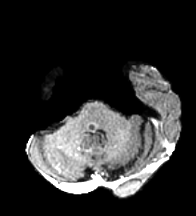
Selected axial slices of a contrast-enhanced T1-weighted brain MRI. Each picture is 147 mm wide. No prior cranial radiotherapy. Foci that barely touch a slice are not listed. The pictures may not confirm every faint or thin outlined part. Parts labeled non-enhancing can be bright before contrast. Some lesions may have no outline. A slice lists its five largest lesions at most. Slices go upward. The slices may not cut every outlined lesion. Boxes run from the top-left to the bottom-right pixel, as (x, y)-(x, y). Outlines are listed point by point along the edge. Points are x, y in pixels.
Slice 1: Enhancing lesion in the brainstem, 10 × 8 mm, outline (88, 123) (96, 123) (99, 126) (95, 132) (89, 132) (87, 130).
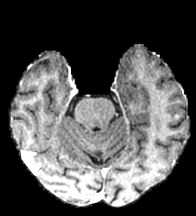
Slice 2: Enhancing nodule in the left temporal lobe, 5 × 4 mm, outline (175, 114) (178, 114) (180, 116) (179, 120) (177, 120) (177, 119) (175, 117) (174, 117).
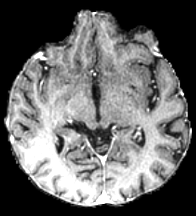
Slice 3: No metastasis is outlined at this level.
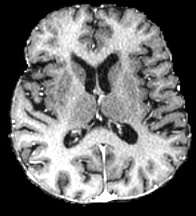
Slice 4: No lesion marked on this slice.
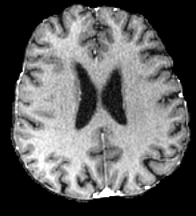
Slice 5: No lesion marked on this slice.
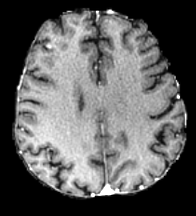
Slice 6: Metastasis in the right frontal lobe, 4 mm, box (47, 44)-(52, 48).
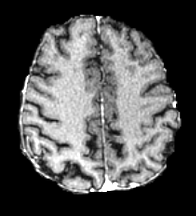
Slice 7: No lesion marked on this slice.
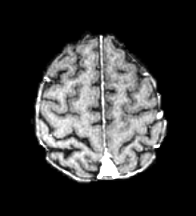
Slice 8: No metastasis recorded here.
- Three metastases are outlined on this exam, with a total volume of 0.37 mL.
- The largest by volume lies in the brainstem and measures 10 × 8 mm.
- Two lie above the tentorium and one below it.